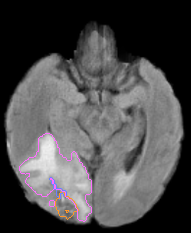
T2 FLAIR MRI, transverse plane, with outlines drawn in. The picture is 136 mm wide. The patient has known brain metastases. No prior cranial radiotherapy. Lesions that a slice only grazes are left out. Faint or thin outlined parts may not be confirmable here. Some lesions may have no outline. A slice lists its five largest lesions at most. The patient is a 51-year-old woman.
Blue: tumor; orange: surgical cavity; magenta: edema.
Postoperative cavity in the right parieto-occipital region, 20 × 15 mm. T2/FLAIR-bright signal of 68 × 43 mm, edema or treatment change, borders it. Outlined tumor tissue in the right temporo-occipital region measures 9 × 3 mm. The bright signal around the cavity reaches it. There is outlined tumor tissue in the right parieto-occipital region, measuring 8 × 7 mm in two parts. It lies within the bright signal around the cavity.